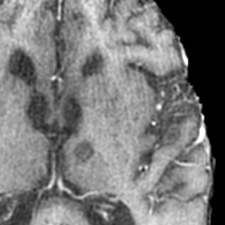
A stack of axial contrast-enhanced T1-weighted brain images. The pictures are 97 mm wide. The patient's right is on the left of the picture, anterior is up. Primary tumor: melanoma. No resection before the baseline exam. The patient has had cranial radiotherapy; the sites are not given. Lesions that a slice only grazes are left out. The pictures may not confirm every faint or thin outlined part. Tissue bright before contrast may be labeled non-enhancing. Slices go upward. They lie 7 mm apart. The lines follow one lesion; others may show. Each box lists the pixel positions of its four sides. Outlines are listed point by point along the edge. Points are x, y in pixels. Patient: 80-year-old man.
Slice 1: the lesion has no outline here.
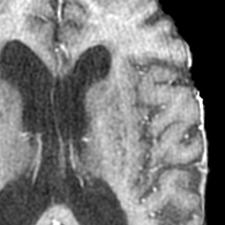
Slice 2: 4 mm, box left=199, top=109, right=204, bottom=119.
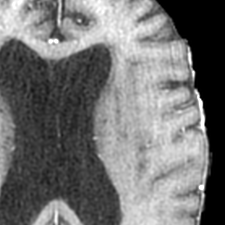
Slice 3: 10 × 3 mm, outline (198, 99) (201, 99) (203, 101) (203, 112) (204, 113) (204, 121) (201, 121) (201, 118) (202, 117) (199, 114) (199, 109) (200, 108) (200, 107) (198, 105).
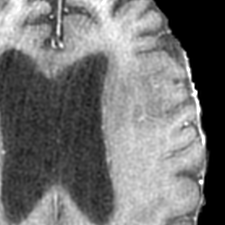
Slice 4: 32 mm from end to end in three parts, parts at outline (184, 55) (188, 57) (188, 63) (191, 69) (191, 79) (194, 84) (190, 83) (190, 80) (188, 77) (188, 68) (186, 65) and outline (194, 90) (198, 93) (198, 101) (192, 95) and outline (198, 102) (201, 107) (201, 111) (199, 114) (199, 117) (201, 120) (201, 127) (200, 128) (198, 128) (196, 120) (198, 116) (198, 114) (196, 111) (198, 106).
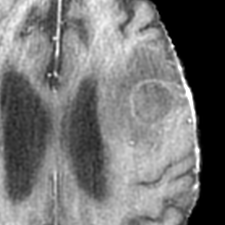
Slice 5: 62 mm from end to end in four parts, with a non-enhancing core, largest parts at outline (152, 78) (171, 82) (177, 92) (172, 108) (175, 118) (169, 129) (140, 126) (129, 113) (131, 89) (139, 81) and outline (172, 46) (174, 47) (175, 51) (173, 51) (172, 50) and outline (174, 55) (180, 59) (180, 65) (183, 68) (185, 80) (191, 91) (191, 96) (195, 105) (195, 130) (198, 134) (198, 146) (200, 150) (198, 165) (198, 155) (194, 151) (191, 105) (188, 97) (185, 94) (186, 91) (180, 76) (180, 70).
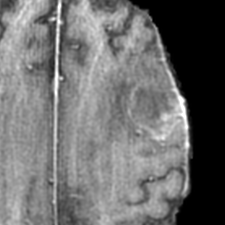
Slice 6: 56 mm long and up to 20 mm thick, with a non-enhancing core, outline (154, 26) (157, 26) (161, 43) (164, 46) (165, 61) (169, 64) (169, 69) (177, 82) (177, 88) (187, 109) (190, 131) (190, 148) (186, 151) (183, 140) (185, 129) (182, 121) (168, 140) (158, 142) (144, 133) (138, 133) (128, 118) (128, 96) (131, 89) (139, 81) (153, 79) (165, 84) (172, 97) (178, 103) (179, 102) (170, 84) (165, 64) (160, 59) (162, 54).
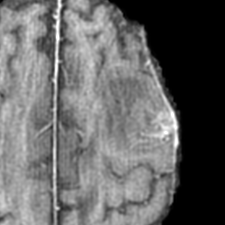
Slice 7: 54 mm long and up to 13 mm thick, outline (142, 28) (146, 31) (149, 58) (154, 63) (154, 68) (164, 85) (165, 96) (175, 109) (177, 116) (178, 146) (176, 149) (172, 147) (176, 135) (174, 128) (166, 138) (150, 138) (142, 133) (134, 117) (134, 106) (137, 103) (149, 103) (155, 108) (168, 110) (168, 108) (164, 106) (164, 101) (160, 98) (157, 82) (149, 71) (146, 60) (147, 54) (140, 38).
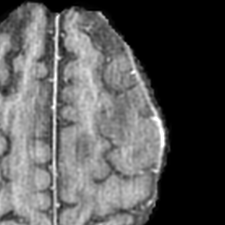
Slice 8: 56 mm long and up to 3 mm thick, outline (124, 44) (128, 44) (131, 47) (135, 57) (135, 62) (139, 66) (143, 79) (146, 82) (149, 98) (153, 102) (154, 109) (160, 116) (162, 125) (165, 129) (165, 152) (162, 154) (160, 170) (157, 169) (157, 156) (160, 148) (160, 128) (154, 121) (154, 114) (146, 100) (146, 96) (143, 93) (139, 82) (136, 79) (136, 74) (131, 67) (131, 60) (128, 58) (128, 52) (123, 48).
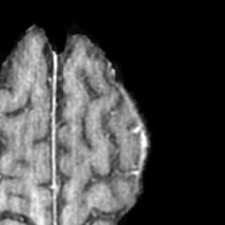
Slice 9: 38 mm long and up to 4 mm thick, outline (121, 87) (131, 99) (135, 111) (143, 123) (143, 130) (146, 133) (148, 139) (148, 147) (144, 158) (142, 174) (139, 174) (139, 153) (141, 148) (138, 137) (141, 129) (137, 119) (131, 111) (131, 108) (128, 106) (120, 92).
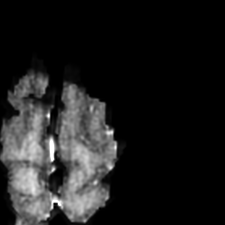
Slice 10: the lesion has no outline here.
The images show a plaque-like enhancing deposit over the left frontal region. It extends over 62 mm in the axial plane and 57 mm in height; volume 11 mL. The non-enhancing core makes up 34% of its volume.